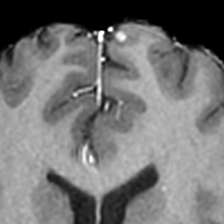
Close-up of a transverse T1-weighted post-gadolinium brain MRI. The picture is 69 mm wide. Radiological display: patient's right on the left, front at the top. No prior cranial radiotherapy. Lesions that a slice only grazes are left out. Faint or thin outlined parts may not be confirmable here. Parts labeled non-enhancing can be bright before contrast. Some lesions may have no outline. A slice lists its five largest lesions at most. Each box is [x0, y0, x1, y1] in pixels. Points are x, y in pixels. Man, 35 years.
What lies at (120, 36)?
There is an enhancing nodule in the paramedian frontal region, measuring 4 mm.
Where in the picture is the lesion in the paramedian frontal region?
Box [115, 32, 126, 42].
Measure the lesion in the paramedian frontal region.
About 4 mm.